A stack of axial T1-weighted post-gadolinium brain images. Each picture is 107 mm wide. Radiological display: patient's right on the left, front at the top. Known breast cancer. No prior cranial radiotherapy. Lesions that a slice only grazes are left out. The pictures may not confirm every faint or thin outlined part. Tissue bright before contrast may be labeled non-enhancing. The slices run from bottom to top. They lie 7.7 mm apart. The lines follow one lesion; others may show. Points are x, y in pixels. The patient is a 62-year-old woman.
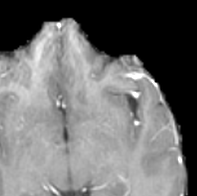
Slice 1: the lesion has no outline here.
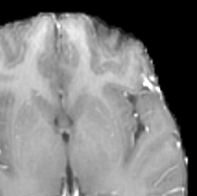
Slice 2: 5 mm, (158, 88).
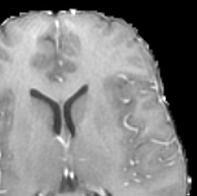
Slice 3: 5 × 2 mm, faint, (159, 95).
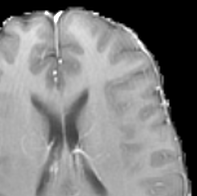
Slice 4: 70 mm from end to end in four parts, largest parts at (97, 15) and (132, 34) and (165, 104).
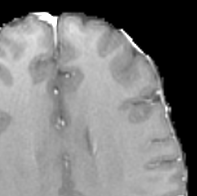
Slice 5: 54 mm from end to end in two parts, parts at (148, 59) and (159, 91).
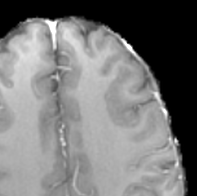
Slice 6: 61 mm long and up to 4 mm thick, faint, (154, 89).
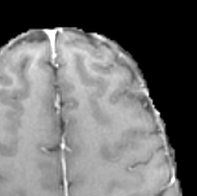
Slice 7: 72 mm long and up to 4 mm thick, (115, 47).
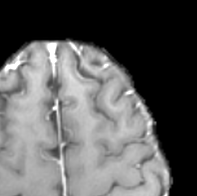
Slice 8: 23 mm long and up to 5 mm thick, faint, (143, 115).
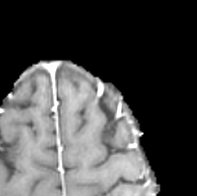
Slice 9: 18 mm long and up to 5 mm thick, (131, 122).
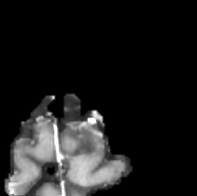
Slice 10: the lesion has no outline here.
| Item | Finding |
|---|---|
| Lesion | plaque-like enhancing deposit over the left frontal region |
| Size | 72 mm in the axial plane and 63 mm in height, 5.7 mL |